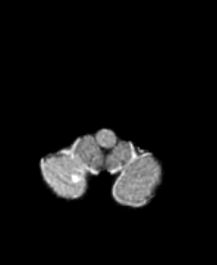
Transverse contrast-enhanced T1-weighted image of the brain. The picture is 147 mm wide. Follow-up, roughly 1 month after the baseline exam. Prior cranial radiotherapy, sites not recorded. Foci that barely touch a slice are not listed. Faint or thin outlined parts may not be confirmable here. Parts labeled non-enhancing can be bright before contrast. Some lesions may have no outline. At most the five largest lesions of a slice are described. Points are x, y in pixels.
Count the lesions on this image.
Two: 30 mm from end to end in four parts over the right cerebellar hemisphere and 44 mm from end to end in three parts over the left cerebellar hemisphere.
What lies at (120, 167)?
There is a sheet-like enhancing lesion over the left cerebellar hemisphere, measuring 44 mm from end to end in three parts.